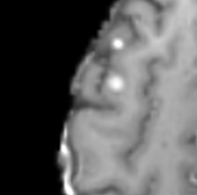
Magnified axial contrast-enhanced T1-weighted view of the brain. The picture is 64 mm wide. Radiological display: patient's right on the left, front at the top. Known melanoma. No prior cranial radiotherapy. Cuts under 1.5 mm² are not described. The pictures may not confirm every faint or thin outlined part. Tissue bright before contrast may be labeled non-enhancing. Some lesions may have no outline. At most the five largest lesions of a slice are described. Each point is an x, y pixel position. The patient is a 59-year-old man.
An enhancing lesion, 7 × 6 mm, lies in the right frontal lobe. Location in the picture: (116, 84). In the right frontal lobe there is an enhancing lesion, 4 mm. Location in the picture: (118, 42).